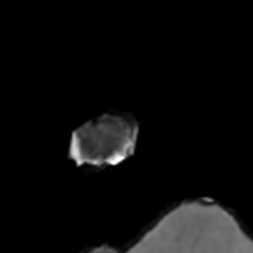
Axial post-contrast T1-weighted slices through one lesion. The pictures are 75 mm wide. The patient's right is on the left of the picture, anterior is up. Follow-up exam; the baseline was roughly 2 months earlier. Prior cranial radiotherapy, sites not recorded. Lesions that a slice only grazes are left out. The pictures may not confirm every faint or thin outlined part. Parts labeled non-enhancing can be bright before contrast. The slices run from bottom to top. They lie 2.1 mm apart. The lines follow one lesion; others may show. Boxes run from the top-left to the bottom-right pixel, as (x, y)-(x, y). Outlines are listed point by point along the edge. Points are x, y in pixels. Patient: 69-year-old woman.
Slice 1: the lesion has no outline here.
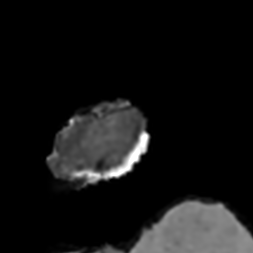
Slice 2: 12 mm long and up to 3 mm thick, outline (144, 133) (148, 135) (145, 152) (141, 155) (138, 161) (132, 165) (131, 169) (127, 170) (126, 166) (133, 158) (135, 153) (134, 150) (141, 134).
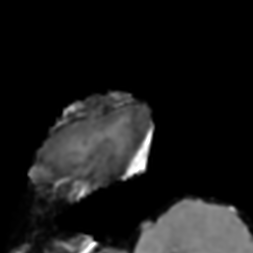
Slice 3: 14 mm long and up to 4 mm thick, outline (148, 134) (152, 134) (153, 143) (145, 171) (128, 177) (127, 171).
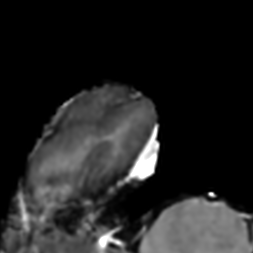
Slice 4: 15 mm long and up to 6 mm thick, box (129, 134)-(160, 178).
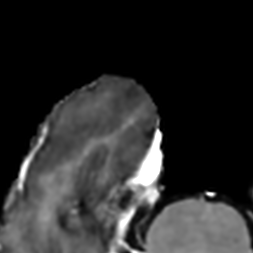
Slice 5: 22 mm long and up to 6 mm thick, box (132, 130)-(162, 204).
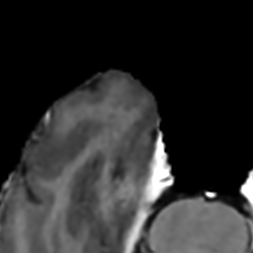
Slice 6: 20 × 8 mm, box (145, 134)-(173, 202).
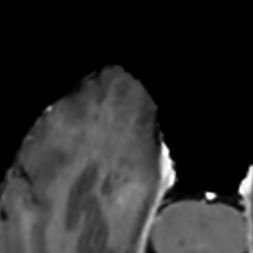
Slice 7: 15 mm long and up to 4 mm thick, box (159, 145)-(175, 195).
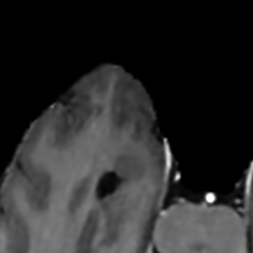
Slice 8: 3 mm, box (166, 155)-(171, 166).
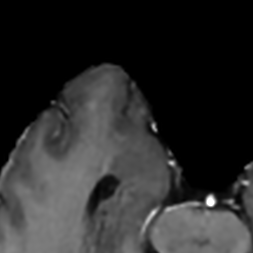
Slice 9: the lesion has no outline here.
{"lesion": "sheet-like enhancing lesion over the right temporal region", "size": "22 mm in the axial plane and 15 mm in height, 0.72 mL"}